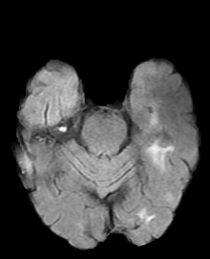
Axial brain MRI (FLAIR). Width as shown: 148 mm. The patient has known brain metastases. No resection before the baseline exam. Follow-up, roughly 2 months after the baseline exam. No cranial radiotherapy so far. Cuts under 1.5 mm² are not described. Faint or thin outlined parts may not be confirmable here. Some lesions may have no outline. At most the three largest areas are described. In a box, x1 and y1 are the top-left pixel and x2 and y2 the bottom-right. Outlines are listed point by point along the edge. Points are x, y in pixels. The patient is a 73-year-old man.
Findings: Edema of 17 × 15 mm surrounds a 4 mm lesion in the left temporal lobe. Extent of the bright signal: outline 154,144 161,148 172,147 172,150 168,151 164,155 163,165 160,163 154,161 153,154 148,151. Edema of 6 × 4 mm is seen at this level, with no outlined lesion in it. Extent of the bright signal: box x1=146 y1=216 x2=154 y2=221. An area of bright signal 5 × 4 mm across, in keeping with edema, touches no outlined lesion on this slice. Extent of the bright signal: box x1=139 y1=211 x2=144 y2=218.
Impression: Perilesional edema.